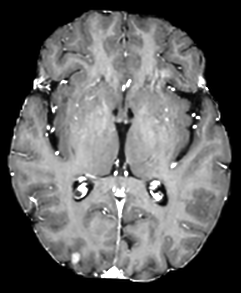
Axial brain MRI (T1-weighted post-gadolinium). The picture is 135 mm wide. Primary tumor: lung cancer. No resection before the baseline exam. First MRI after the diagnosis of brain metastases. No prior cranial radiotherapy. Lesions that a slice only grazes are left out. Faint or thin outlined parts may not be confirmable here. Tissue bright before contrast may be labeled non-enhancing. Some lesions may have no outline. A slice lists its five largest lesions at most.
- There is an enhancing metastasis in the right parieto-occipital region, measuring 8 × 6 mm.